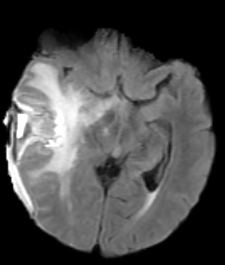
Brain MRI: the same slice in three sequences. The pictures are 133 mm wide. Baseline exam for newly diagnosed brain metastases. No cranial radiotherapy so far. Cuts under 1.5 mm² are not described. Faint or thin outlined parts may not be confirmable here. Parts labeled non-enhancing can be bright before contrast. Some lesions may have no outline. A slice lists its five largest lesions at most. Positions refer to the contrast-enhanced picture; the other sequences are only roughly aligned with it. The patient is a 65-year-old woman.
T2 FLAIR image.
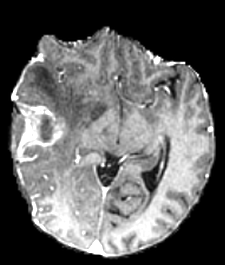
T1-weighted post-gadolinium image.
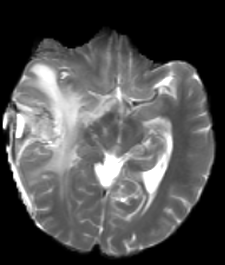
T2-weighted image.
Findings: There is a surgical cavity in the right cerebral hemisphere, 38 × 33 mm on this slice. T2/FLAIR-bright signal of 82 × 60 mm, edema or treatment change, borders it. An enhancing metastasis on the right measures 8 × 6 mm. It lies within the bright signal around the cavity.
Impression: Enhancing nodule on the right.